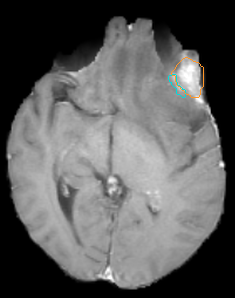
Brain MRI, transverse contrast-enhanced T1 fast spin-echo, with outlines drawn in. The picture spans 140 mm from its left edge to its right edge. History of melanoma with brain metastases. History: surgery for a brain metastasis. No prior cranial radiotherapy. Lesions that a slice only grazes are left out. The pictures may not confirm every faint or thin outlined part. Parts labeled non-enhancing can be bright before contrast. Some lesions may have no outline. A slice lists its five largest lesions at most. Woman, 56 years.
Cyan: tumor; orange: surgical cavity.
{"cavity": "in the left frontal lobe, 25 × 19 mm", "lesion 1": "enhancing tissue at the cavity margin in the left fronto-insular region, 16 mm long and up to 4 mm thick"}